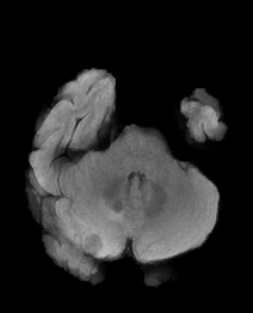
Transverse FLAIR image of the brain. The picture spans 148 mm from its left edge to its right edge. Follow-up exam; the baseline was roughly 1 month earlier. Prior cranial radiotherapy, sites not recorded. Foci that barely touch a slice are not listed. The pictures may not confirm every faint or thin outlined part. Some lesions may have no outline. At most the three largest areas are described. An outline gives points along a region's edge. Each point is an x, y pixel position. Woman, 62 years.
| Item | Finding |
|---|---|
| Edema 1 | 43 × 31 mm in the right cerebellar hemisphere; outline 100,199 131,223 131,230 129,231 124,231 118,223 116,224 117,229 123,237 123,246 117,255 100,256 100,252 111,243 108,232 105,228 103,232 97,230 87,232 84,235 85,241 88,245 86,247 73,242 65,234 64,227 61,224 61,210 67,203 85,204 |